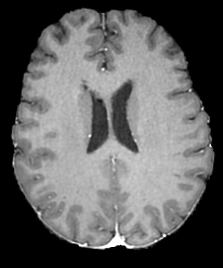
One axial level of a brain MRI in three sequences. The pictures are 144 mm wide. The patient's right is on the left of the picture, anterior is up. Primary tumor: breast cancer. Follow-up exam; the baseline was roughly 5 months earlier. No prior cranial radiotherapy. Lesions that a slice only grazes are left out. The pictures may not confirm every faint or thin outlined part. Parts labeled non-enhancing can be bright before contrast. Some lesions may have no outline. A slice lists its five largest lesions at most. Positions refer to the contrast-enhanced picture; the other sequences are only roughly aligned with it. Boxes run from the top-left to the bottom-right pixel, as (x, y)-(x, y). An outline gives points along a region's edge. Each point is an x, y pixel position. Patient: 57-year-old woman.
T1-weighted post-gadolinium image.
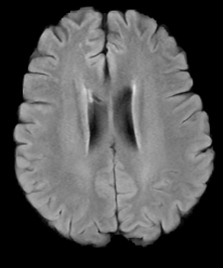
FLAIR image.
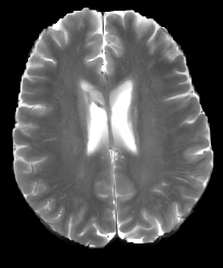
T2-weighted image.
{"lesion 1": "plaque-like enhancing deposit over the right parieto-occipital region, 48 mm long and up to 3 mm thick; outline (37, 213) (56, 231) (59, 232) (62, 235) (64, 235) (65, 237) (69, 238) (70, 240) (72, 240) (74, 242) (80, 242) (85, 246) (89, 246) (94, 248) (96, 246) (101, 246) (102, 249) (79, 247) (75, 243) (71, 243) (62, 237) (59, 237) (39, 219) (39, 217)", "lesion 2": "thin, surface-based enhancing metastasis over the left parieto-occipital region, 62 mm from end to end in five parts; largest parts at outline (161, 237) (162, 239) (158, 242) (145, 248) (133, 248) (129, 249) (130, 246) (138, 246) (142, 244) (148, 244) (150, 242) (153, 242) (155, 240) (157, 240) and (182, 223) and outline (196, 204) (196, 206) (194, 209) (194, 211) (191, 214) (191, 215) (190, 215) (188, 217) (188, 219) (186, 219) (188, 215) (187, 214) (191, 209) (191, 208)", "lesion 3": "poorly enhancing lesion at the surface of the left parietal region, 2 mm, no edema outlined; box (211, 166)-(213, 169)"}